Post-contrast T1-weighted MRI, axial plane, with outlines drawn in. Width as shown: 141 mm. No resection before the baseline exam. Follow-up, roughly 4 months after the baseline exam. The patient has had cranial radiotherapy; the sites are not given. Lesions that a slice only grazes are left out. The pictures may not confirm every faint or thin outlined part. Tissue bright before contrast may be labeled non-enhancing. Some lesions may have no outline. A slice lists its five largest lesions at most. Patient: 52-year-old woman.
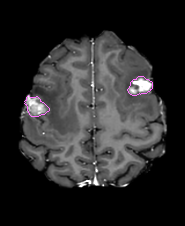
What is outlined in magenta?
In the right frontoparietal region there is an enhancing mass, 20 × 15 mm. An enhancing lesion in the left frontal lobe measures 19 × 14 mm.